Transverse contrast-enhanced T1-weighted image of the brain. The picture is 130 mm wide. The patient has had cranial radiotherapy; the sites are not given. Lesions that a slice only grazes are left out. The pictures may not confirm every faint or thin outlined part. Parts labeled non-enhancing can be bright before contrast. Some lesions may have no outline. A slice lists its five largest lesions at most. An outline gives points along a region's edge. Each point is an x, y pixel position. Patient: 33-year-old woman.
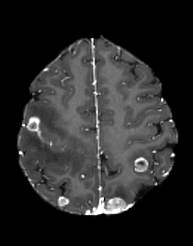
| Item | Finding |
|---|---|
| Lesion 1 | metastasis in the right frontoparietal region, 14 × 12 mm, non-enhancing center; outline 32,115 38,115 42,120 40,124 40,128 42,132 40,134 34,132 29,132 26,129 28,119 |
| Lesion 2 | enhancing nodule in the right parietal lobe, 9 × 7 mm; outline 62,196 69,198 70,202 65,206 59,206 57,204 57,199 |
| Lesion 3 | poorly enhancing lesion in the right frontoparietal region, 6 × 4 mm; outline 78,148 84,151 84,154 78,154 77,150 |
| Lesion 4 | metastasis in the left parieto-occipital region, 14 × 11 mm; outline 113,197 121,197 126,202 126,208 122,212 112,213 108,211 107,202 110,198 |
| Lesion 5 | enhancing nodule in the left parietal lobe, 11 × 11 mm, non-enhancing center; outline 139,157 143,157 149,161 149,169 144,173 137,173 135,170 135,160 |